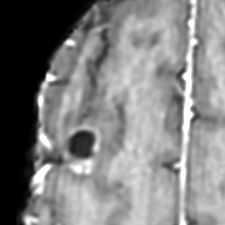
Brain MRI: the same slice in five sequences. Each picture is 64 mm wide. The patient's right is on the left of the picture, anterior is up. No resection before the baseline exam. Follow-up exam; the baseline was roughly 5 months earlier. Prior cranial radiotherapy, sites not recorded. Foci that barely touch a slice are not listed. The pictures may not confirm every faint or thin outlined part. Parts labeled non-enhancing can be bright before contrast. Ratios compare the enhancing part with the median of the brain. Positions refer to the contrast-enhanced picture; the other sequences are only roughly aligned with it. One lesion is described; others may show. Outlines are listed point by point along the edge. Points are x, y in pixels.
T1-weighted post-gadolinium image.
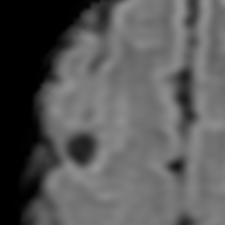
Diffusion-weighted image.
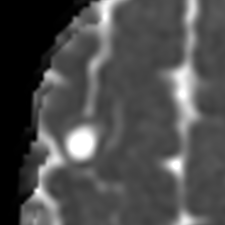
ADC map.
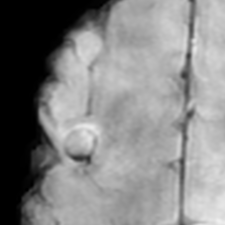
Susceptibility-weighted image.
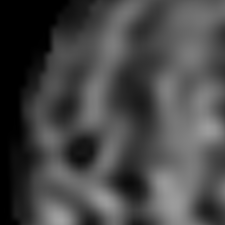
ASL perfusion image.
A ring-enhancing lesion, 16 × 12 mm, lies in the right frontal lobe. It enhances as a rim around a non-enhancing center. Position: outline (85, 120) (101, 130) (101, 149) (93, 155) (93, 173) (90, 175) (76, 174) (68, 168) (61, 144) (61, 138) (68, 135) (68, 129). The ADC of the enhancing part is about 1.7 times that of brain. The ASL signal of the enhancing part is about 0.5 times that of brain.